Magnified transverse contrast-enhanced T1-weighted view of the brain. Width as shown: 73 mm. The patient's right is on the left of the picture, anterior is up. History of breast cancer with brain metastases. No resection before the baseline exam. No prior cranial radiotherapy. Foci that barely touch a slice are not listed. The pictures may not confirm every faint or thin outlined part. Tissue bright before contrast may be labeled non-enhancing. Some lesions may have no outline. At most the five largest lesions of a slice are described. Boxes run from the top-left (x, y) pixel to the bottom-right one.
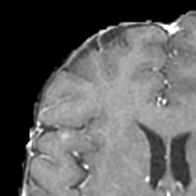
There is an enhancing metastasis in the right frontal lobe, measuring 4 mm. Position: box (61, 132) to (69, 141).